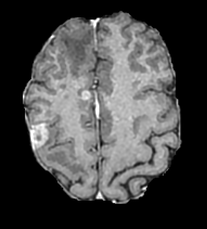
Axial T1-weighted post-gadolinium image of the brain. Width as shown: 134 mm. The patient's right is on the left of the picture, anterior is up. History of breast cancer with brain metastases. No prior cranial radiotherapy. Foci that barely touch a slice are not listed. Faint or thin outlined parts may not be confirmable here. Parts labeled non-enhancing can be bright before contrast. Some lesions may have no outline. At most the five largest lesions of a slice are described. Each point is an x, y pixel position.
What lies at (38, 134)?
An enhancing metastasis in the right frontal lobe measures 18 × 14 mm. It is partly non-enhancing.
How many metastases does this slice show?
Two: 18 × 14 mm in the right frontal lobe and 8 × 8 mm in the right frontal lobe.